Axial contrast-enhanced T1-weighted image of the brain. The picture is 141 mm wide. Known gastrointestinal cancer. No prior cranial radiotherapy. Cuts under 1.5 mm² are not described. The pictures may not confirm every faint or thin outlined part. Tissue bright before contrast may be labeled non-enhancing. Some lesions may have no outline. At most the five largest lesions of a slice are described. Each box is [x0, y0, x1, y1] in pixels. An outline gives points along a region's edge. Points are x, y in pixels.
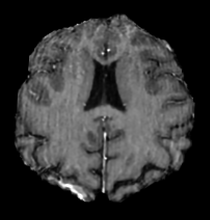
- A resection cavity of 10 × 9 mm lies in the right frontoparietal region. Position: box [75, 173, 87, 186].
- Enhancement along the surgical cavity over the right frontoparietal region measures 30 mm from end to end in two parts. Position: parts at box [47, 175, 57, 181] and outline 60,179 66,184 72,184 75,186 81,186 82,190 87,194 85,198 85,200 81,200 80,199 80,191 79,190 77,190 75,192 72,192 68,188 64,188 62,185 58,183.